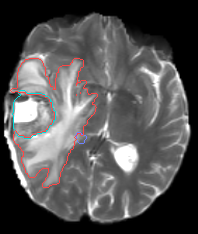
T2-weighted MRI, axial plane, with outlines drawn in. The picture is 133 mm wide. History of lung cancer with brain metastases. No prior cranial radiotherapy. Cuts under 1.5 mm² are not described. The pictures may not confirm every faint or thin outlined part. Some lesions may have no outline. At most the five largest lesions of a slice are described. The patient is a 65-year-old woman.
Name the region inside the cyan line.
Postoperative cavity in the right cerebral hemisphere, 33 × 31 mm.
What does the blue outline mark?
A lesion on the right measures 8 × 6 mm.
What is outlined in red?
Edema, covering 24.1 cm² of this slice.